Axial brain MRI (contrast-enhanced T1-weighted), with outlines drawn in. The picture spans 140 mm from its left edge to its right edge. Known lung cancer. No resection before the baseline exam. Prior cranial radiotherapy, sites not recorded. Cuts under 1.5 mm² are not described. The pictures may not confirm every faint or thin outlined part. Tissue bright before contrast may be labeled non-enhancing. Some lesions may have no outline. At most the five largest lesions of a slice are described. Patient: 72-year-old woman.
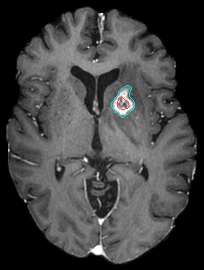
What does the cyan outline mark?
An enhancing mass in the left deep gray matter measures 22 × 16 mm. Its center does not enhance.
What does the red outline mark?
The non-enhancing core, 9 × 7 mm.